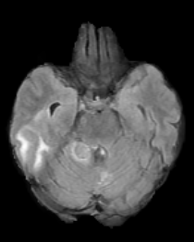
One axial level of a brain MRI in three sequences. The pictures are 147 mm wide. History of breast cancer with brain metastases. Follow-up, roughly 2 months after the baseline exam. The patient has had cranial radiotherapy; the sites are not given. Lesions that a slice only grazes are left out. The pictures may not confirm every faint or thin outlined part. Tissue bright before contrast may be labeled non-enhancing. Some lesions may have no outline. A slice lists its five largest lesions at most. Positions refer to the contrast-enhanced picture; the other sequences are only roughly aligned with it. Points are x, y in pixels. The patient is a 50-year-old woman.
FLAIR image.
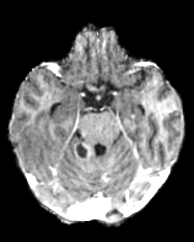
T1-weighted post-gadolinium image.
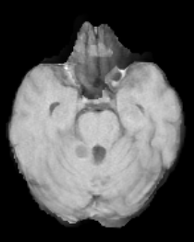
Pre-contrast T1-weighted image.
Findings: There is a centrally non-enhancing metastasis in the right posterior fossa, measuring 16 × 14 mm. A rim of enhancement surrounds a non-enhancing core. T2/FLAIR-bright signal of 20 × 9 mm, in keeping with edema, is outlined beside it. In the picture: (82, 151). A faint lesion on the right measures 2 mm. In the picture: (85, 117). An enhancing metastasis in the left medial cerebellum measures 9 × 9 mm. Position: (105, 178). In the left temporal lobe there is an enhancing nodule, 4 mm. Position: (132, 116).
Impression: Multiple brain metastases.